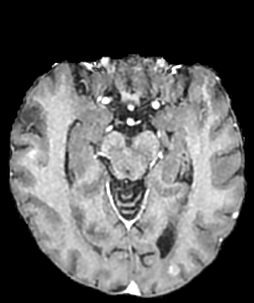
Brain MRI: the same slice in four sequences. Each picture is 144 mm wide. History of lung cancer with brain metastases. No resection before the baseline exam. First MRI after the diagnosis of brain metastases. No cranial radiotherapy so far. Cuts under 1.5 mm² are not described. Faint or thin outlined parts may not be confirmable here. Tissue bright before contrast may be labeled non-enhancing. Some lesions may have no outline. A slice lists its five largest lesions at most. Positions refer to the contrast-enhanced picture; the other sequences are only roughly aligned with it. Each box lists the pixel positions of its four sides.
T1-weighted post-gadolinium image.
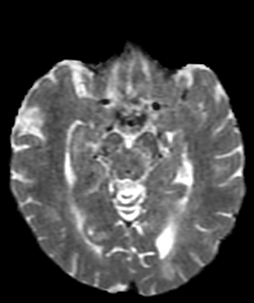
T2-weighted image.
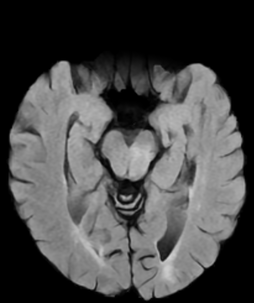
FLAIR image.
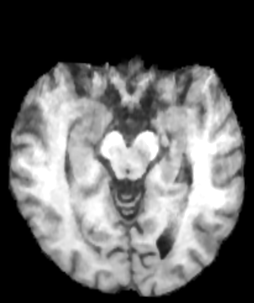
Unenhanced T1-weighted image.
- Two lesions are outlined on this slice.
- An enhancing lesion, 6 × 6 mm, lies in the right temporal lobe. There is no edema around it at this level. Location in the picture: box left=27, top=149, right=36, bottom=160.
- There is an enhancing nodule in the left occipital lobe, measuring 9 × 8 mm. Edema of 10 × 5 mm is outlined next to it on this slice. Location in the picture: box left=166, top=263, right=181, bottom=277.